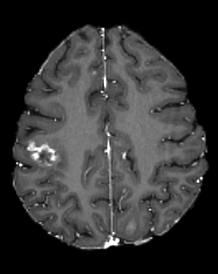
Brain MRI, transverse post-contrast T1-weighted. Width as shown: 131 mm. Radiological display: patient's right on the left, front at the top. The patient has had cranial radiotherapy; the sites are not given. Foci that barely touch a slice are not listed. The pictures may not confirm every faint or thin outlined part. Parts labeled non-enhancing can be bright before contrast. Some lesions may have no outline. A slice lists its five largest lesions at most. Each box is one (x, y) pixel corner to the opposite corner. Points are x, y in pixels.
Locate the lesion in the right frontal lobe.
Box (93, 71) to (96, 74).
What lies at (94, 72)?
A metastasis in the right frontal lobe measures 2 mm.
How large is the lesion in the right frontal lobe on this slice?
About 2 mm.